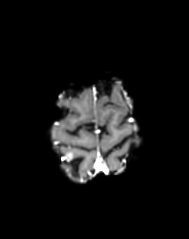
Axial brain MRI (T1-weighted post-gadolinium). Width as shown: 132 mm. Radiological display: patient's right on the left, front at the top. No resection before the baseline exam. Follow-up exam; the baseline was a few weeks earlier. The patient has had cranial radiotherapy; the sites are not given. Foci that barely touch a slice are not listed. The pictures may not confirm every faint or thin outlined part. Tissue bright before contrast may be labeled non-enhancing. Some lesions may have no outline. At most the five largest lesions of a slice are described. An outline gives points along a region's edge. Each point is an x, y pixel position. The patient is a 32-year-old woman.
There is an enhancing lesion in the right frontoparietal region, measuring 8 × 7 mm. In the picture: outline 68,152 73,152 75,154 75,158 73,161 69,162 65,158 65,154.